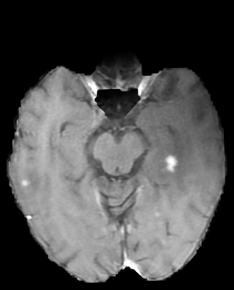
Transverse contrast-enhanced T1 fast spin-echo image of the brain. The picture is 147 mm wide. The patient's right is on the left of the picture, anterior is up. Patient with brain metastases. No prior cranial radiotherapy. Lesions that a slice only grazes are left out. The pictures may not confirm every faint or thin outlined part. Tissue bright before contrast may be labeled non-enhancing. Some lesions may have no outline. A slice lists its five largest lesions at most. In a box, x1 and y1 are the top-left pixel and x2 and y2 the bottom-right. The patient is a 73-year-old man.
{"lesion 1": "lesion in the left temporo-occipital region, 3 mm, faint; box x1=155 y1=210 x2=158 y2=214", "lesion 2": "enhancing nodule in the left temporal lobe, 11 × 8 mm; box x1=164 y1=155 x2=177 y2=172"}